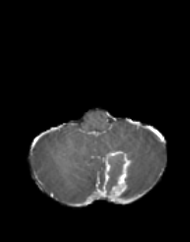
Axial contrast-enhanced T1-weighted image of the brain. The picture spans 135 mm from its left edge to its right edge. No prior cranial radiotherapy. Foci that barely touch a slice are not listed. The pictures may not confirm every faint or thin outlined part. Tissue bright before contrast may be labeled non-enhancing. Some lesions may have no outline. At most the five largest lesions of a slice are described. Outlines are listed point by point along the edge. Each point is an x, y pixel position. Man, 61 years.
- Postoperative cavity in the left cerebellar hemisphere, 30 × 12 mm. Position: outline 116,154 123,154 123,160 125,161 125,164 123,165 122,175 120,175 118,178 118,185 112,189 110,194 104,185 106,185 108,183 109,180 108,173 111,170 111,165 109,164 109,159 111,157 115,156.
- Enhancement along the surgical cavity, 34 mm long and up to 8 mm thick, lies in the left cerebellar hemisphere. Position: outline 115,150 122,150 124,153 127,153 128,158 132,161 128,168 128,178 125,181 128,188 118,198 111,195 111,190 118,183 118,177 122,174 123,164 125,163 121,154 117,154 109,160 111,171 108,174 108,184 104,184 105,168 107,167 105,166 105,159 107,158 107,154 114,152.